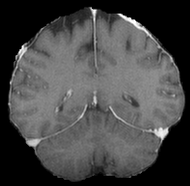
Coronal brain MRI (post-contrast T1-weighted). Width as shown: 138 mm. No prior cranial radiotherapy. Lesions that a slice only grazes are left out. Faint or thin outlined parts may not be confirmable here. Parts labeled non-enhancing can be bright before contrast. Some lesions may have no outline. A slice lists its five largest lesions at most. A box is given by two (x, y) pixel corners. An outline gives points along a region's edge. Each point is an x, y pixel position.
Two lesions are outlined on this slice. Over the right parietal region there is a sheet-like enhancing lesion, 11 × 5 mm. Location in the picture: box (17, 43)-(27, 57). A sheet-like enhancing lesion over the left frontoparietal region measures 30 mm long and up to 4 mm thick. Position: outline (118, 14) (122, 14) (127, 17) (130, 17) (132, 19) (135, 19) (141, 26) (144, 26) (144, 28) (146, 29) (153, 38) (151, 39) (149, 36) (147, 36) (147, 34) (144, 31) (141, 29) (137, 29) (137, 28) (131, 23) (124, 20).